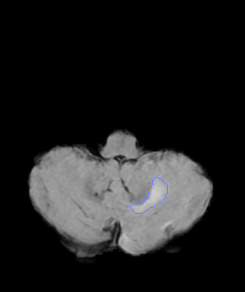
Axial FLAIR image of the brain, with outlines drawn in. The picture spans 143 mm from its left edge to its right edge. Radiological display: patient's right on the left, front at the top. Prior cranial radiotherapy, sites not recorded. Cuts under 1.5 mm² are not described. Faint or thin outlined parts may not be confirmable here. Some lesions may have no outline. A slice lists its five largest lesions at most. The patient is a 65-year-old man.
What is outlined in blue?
Edema, covering 1.8 cm² of this slice.